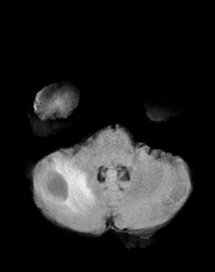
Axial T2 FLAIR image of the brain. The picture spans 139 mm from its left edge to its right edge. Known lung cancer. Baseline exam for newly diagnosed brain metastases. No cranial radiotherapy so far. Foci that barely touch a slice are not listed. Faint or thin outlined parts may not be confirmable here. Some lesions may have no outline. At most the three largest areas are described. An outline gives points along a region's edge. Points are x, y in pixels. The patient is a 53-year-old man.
- A lesion of 23 × 17 mm near the tentorium on the right has surrounding bright signal, in keeping with edema, over 40 × 33 mm. Extent of the bright signal: outline 55,158 62,158 70,161 80,170 85,172 88,177 89,183 95,195 95,201 93,204 88,205 83,211 78,214 72,215 65,213 60,209 49,205 40,197 37,192 37,180 45,174 43,179 45,189 51,197 60,202 62,202 69,198 71,193 71,186 67,176 61,170 56,168 48,170 48,167 53,162 53,159.